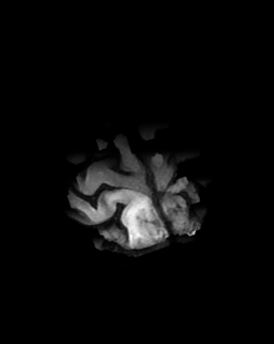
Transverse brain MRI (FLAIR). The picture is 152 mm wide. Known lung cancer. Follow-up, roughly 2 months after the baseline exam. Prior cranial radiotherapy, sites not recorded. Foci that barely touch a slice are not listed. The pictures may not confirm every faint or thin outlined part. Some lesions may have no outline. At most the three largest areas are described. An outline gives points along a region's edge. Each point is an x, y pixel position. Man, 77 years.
A lesion of 12 × 10 mm in the right frontoparietal region has surrounding bright signal, in keeping with edema, over 28 × 17 mm. Extent of the bright signal: outline (138, 192) (149, 198) (152, 218) (144, 219) (142, 222) (145, 238) (132, 243) (129, 239) (129, 232) (122, 221) (122, 214) (125, 205) (131, 206) (137, 203). A further patch of bright signal, 9 × 8 mm, borders the same lesion. Extent of the bright signal: outline (116, 191) (119, 191) (119, 196) (122, 202) (117, 201) (112, 204) (107, 203) (107, 195).